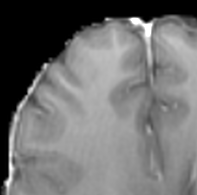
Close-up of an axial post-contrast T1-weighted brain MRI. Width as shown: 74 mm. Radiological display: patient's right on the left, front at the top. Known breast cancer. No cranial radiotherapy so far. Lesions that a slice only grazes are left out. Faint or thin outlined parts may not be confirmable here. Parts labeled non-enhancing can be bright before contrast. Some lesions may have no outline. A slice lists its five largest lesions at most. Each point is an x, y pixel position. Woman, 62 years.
- There is a thin, surface-based enhancing metastasis over the right cerebral hemisphere, measuring 52 mm long and up to 3 mm thick in the part shown. In the picture: (41, 77).
- A lesion, 2 mm, lies at the surface of the right frontal lobe. It barely stands out from the surrounding brain here. Position: (69, 41).
- A faint lesion, 4 mm, lies at the surface of the right frontal lobe. In the picture: (77, 34).